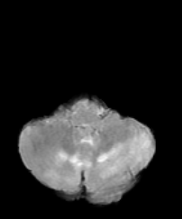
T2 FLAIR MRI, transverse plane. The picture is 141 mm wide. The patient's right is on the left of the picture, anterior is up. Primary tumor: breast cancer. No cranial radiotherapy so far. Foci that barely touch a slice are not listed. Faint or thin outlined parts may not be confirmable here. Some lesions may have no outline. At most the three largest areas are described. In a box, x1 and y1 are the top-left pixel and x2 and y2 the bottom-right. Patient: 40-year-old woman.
{"edema 1": "49 × 28 mm in the left cerebellar hemisphere; box x1=96 y1=133 x2=151 y2=178", "edema 2": "37 × 29 mm in the right cerebellar hemisphere; box x1=45 y1=151 x2=91 y2=184", "edema 3": "14 × 8 mm; box x1=81 y1=135 x2=97 y2=148"}